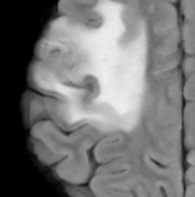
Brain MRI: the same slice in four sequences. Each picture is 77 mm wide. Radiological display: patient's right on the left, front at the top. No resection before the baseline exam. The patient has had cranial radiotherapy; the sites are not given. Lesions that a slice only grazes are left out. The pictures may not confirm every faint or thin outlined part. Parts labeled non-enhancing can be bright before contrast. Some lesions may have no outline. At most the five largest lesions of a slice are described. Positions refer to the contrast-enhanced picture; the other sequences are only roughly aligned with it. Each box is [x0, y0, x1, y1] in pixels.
FLAIR image.
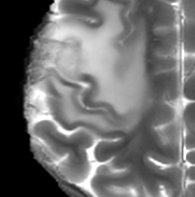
T2-weighted image.
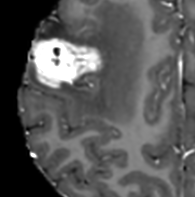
Contrast-enhanced T1-weighted image.
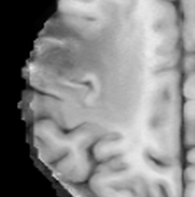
Unenhanced T1-weighted image.
In the right frontoparietal region there is a metastasis, 29 × 21 mm. It is partly non-enhancing. Surrounding edema measures 53 × 43 mm on this slice. Position: box [31, 37, 102, 88].